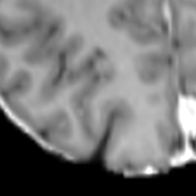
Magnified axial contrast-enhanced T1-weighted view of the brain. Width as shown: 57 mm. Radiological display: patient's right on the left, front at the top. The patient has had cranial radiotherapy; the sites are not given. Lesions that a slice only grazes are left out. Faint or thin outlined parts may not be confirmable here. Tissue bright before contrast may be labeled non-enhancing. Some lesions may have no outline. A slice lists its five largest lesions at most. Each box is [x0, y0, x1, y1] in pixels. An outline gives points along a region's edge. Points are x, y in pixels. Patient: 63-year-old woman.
There is a sheet-like enhancing lesion on the right, measuring 19 mm long and up to 2 mm thick in the part shown. Location in the picture: outline 2,102 9,105 9,107 13,111 14,114 16,116 19,117 23,123 26,124 30,128 34,128 38,133 43,135 45,138 50,142 50,147 48,150 43,148 41,143 39,141 36,140 32,134 30,133 26,133 24,129 21,128 17,124 14,123 13,120 9,116 8,113 2,109. A faint lesion, 2 mm, lies in the right parieto-occipital region. Location in the picture: box [61, 152, 69, 158].